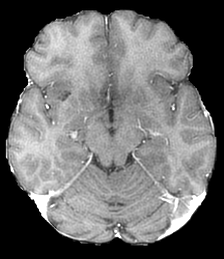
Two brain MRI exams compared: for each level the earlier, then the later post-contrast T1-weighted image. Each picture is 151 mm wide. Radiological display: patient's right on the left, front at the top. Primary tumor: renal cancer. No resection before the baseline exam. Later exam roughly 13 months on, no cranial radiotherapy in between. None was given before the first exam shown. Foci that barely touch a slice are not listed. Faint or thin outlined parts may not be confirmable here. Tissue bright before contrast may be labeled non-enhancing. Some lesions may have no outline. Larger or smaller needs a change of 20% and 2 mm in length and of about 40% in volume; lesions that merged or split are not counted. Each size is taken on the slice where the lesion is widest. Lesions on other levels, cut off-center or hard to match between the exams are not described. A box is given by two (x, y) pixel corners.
Level 1, earlier: no lesion outlined.
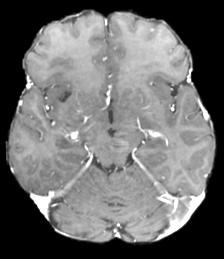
Level 1, later: the lesion in the left frontal lobe was not there before and measures 3 mm, box (150, 28)-(154, 31).
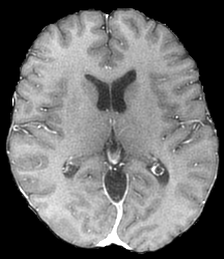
Level 2, earlier: no lesion outlined.
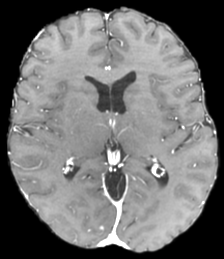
Level 2, later: the lesion near the tentorium on the right has newly appeared (4 mm), box (98, 224)-(104, 229).
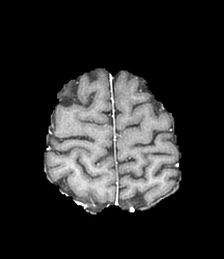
Level 3, earlier: no lesion outlined.
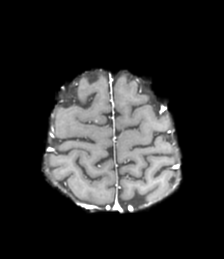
Level 3, later: the lesion in the right frontoparietal region has newly appeared (3 mm), box (94, 120)-(98, 122).
Among the lesions described: three new.